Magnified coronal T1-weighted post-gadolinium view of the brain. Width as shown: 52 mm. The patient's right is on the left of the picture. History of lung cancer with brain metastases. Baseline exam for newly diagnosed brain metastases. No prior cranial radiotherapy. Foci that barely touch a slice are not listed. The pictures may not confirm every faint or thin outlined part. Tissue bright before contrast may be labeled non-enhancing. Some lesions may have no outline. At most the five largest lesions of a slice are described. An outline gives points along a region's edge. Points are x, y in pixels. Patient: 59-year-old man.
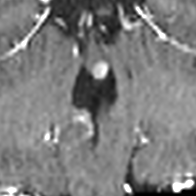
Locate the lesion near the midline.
Outline 98,59 111,63 105,80 91,78 91,68.
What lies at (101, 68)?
There is an enhancing metastasis near the midline, measuring 6 × 5 mm.
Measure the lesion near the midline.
About 6 × 5 mm.